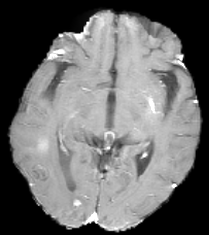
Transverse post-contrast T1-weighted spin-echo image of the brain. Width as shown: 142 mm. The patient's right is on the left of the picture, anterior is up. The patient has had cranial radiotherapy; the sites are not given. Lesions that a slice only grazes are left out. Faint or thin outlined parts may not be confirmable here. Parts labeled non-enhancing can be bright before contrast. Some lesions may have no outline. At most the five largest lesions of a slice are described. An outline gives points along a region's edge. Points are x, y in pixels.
- Postoperative cavity in the right temporal lobe, 7 × 6 mm. Position: outline (39, 141) (44, 141) (45, 142) (45, 148) (43, 149) (37, 149) (36, 148) (36, 144) (37, 144).
- A faint lesion in the right temporo-occipital region measures 11 × 4 mm. Position: outline (35, 165) (39, 165) (44, 168) (45, 169) (45, 174) (43, 172) (39, 171) (37, 168) (31, 168) (31, 166) (34, 166).